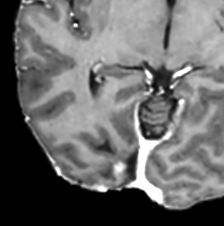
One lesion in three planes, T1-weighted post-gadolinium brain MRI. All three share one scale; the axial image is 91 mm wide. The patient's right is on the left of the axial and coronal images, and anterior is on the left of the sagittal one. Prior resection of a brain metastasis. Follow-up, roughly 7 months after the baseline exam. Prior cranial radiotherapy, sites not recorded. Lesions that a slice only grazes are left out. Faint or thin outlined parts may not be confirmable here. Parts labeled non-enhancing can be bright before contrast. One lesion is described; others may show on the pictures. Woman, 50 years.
Axial: 11 × 5 mm.
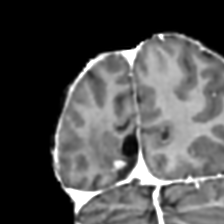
Coronal: 7 × 5 mm.
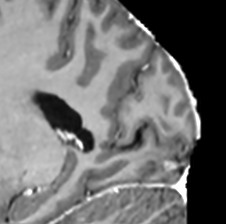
Sagittal: 6 × 6 mm.
There is enhancement along the surgical cavity near the tentorium on the right. It extends over 11 mm in the axial plane and 6 mm in height; volume 0.11 mL.